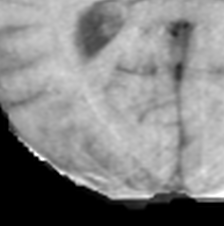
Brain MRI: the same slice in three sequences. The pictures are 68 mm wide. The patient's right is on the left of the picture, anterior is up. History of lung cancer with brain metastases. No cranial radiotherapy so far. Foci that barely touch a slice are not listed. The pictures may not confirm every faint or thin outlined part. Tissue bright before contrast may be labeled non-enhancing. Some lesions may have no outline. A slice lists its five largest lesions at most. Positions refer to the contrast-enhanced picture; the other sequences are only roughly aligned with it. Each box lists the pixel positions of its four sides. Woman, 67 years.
Pre-contrast T1-weighted image.
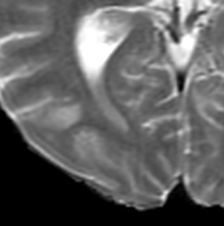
T2-weighted image.
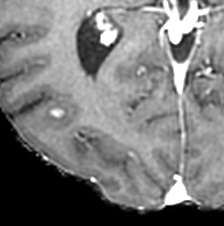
Contrast-enhanced T1-weighted image.
An enhancing nodule in the right parieto-occipital region measures 6 × 4 mm. Bright T2/FLAIR signal (edema) of 14 × 9 mm surrounds it. Location in the picture: box left=48, top=105, right=66, bottom=117.